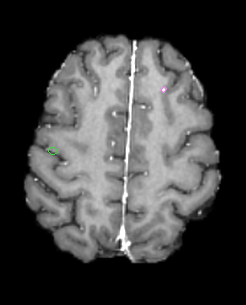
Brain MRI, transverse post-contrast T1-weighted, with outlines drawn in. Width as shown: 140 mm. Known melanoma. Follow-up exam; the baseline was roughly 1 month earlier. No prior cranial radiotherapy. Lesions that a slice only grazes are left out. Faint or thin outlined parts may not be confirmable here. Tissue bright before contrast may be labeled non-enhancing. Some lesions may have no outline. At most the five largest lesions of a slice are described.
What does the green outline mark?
The non-enhancing core, 5 mm.
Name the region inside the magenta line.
There is a lesion in the right frontal lobe, measuring 5 mm. In the left frontal lobe there is an enhancing nodule, 3 mm.